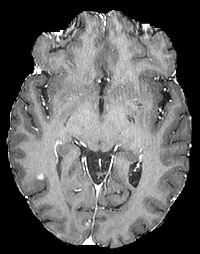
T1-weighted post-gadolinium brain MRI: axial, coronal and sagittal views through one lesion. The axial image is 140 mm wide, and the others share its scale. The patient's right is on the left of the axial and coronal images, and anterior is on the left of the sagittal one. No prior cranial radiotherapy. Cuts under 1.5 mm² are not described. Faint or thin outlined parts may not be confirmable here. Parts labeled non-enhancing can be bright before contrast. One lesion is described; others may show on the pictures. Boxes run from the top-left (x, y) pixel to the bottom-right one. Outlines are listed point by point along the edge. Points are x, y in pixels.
Axial: 6 × 5 mm, outline 39,174 44,174 43,180 37,179.
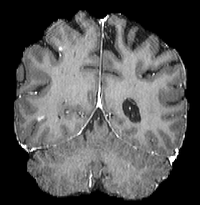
Coronal: 6 × 4 mm, outline 41,116 44,116 44,119 43,119 41,122 37,122 37,118 40,118.
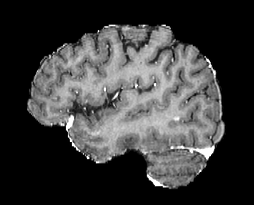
Sagittal: 4 mm, box (174, 116) to (179, 122).
The images show an enhancing nodule in the right temporal lobe. It measures 6 × 5 mm in the axial plane and 4 mm in total height, with a volume of 0.04 mL.